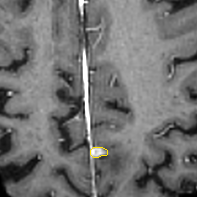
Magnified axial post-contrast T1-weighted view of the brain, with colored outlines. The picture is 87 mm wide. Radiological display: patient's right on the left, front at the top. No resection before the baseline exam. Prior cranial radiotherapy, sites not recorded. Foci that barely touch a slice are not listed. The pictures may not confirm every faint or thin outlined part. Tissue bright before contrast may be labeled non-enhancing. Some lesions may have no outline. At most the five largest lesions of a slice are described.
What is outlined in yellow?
In the paramedian parietal region there is a metastasis, 7 × 5 mm.